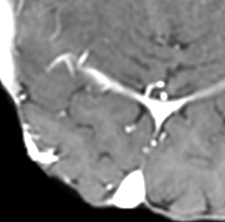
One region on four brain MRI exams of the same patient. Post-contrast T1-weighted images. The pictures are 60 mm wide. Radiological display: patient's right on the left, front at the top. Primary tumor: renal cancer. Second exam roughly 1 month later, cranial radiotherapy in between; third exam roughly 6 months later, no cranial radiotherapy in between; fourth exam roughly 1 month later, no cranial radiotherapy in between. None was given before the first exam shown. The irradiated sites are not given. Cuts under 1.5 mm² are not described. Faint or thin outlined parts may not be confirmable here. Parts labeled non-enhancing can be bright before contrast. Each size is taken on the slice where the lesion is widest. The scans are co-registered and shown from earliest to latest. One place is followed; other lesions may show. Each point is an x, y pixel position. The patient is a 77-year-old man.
First exam: no lesion outlined at this place.
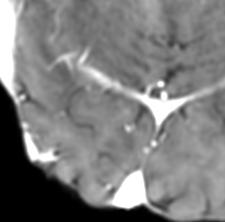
Second exam: no lesion outlined at this place.
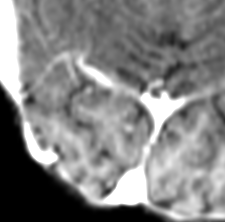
Third exam: no lesion outlined at this place.
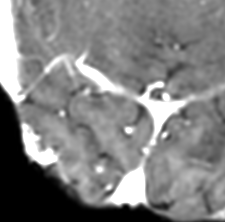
Fourth exam: 4 mm, 0.02 mL, (98, 168).
Target: a lesion near the tentorium on the right. On the second exam, it has no outline yet. On the third exam, it has no outline yet. On the fourth exam, it is new, measuring 4 mm.